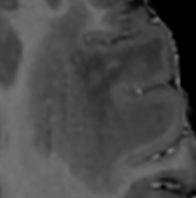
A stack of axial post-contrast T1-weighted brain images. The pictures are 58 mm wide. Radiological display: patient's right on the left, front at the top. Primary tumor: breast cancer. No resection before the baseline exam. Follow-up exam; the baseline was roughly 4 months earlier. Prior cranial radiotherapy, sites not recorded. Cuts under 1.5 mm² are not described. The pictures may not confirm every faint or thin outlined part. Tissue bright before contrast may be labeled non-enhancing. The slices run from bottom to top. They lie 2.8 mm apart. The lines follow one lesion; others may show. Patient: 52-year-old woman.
Slice 1: the lesion has no outline here.
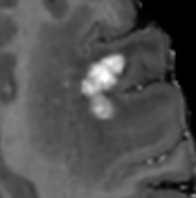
Slice 2: 20 × 13 mm.
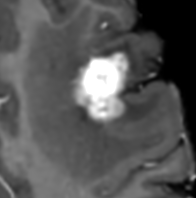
Slice 3: 22 × 17 mm.
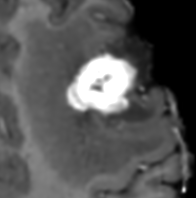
Slice 4: 23 × 19 mm.
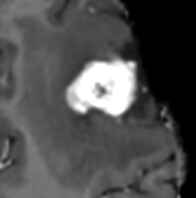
Slice 5: 24 × 19 mm.
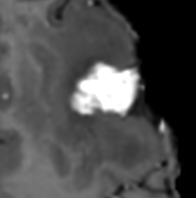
Slice 6: 22 × 17 mm.
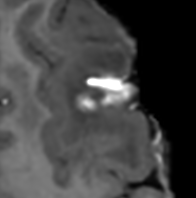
Slice 7: 16 × 12 mm.
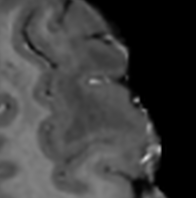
Slice 8: the lesion has no outline here.
{"lesion": "enhancing metastasis in the left frontal lobe", "size": "24 × 19 mm axial, 20 mm high, 3.8 mL"}